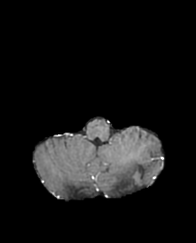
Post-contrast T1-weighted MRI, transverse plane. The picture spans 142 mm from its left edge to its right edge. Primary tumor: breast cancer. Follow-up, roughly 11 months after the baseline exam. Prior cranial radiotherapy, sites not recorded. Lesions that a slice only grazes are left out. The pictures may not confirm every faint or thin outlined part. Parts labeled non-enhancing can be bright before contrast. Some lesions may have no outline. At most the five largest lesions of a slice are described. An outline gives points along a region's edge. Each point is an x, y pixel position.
Findings: Postoperative cavity in the right posterior fossa, 21 × 15 mm. Position: outline 73,185 83,185 92,191 94,193 93,200 90,202 68,202 66,200 67,192 69,187. A resection cavity of 23 × 12 mm lies in the left cerebellar hemisphere. Position: parts at outline 133,185 142,185 143,186 143,192 140,195 138,195 134,198 130,198 128,200 120,200 115,198 112,195 112,192 118,186 125,186 128,188 130,188 and outline 139,165 142,166 145,171 144,172 143,178 141,179 142,174 138,171 138,166.
Impression: Surgical cavity.